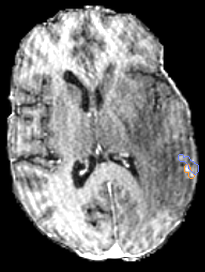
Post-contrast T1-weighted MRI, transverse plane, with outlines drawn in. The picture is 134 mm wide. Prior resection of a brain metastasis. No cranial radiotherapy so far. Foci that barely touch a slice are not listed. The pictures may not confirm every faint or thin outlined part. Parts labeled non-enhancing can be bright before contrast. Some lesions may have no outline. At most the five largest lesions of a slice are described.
Orange: tumor; blue: surgical cavity.
Findings: There is a surgical cavity in the left temporal lobe, 16 × 6 mm on this slice. Enhancement along the surgical cavity in the left temporal lobe measures 9 × 4 mm.